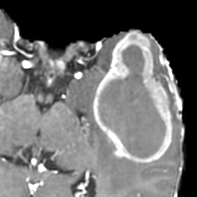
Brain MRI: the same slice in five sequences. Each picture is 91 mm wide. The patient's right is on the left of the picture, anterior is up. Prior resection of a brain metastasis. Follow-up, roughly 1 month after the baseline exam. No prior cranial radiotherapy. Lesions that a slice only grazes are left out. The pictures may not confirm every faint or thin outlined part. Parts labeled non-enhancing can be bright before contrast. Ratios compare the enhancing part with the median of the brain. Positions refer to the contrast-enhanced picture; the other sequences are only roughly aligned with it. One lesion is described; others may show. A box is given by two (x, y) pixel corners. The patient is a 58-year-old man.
T1-weighted post-gadolinium image.
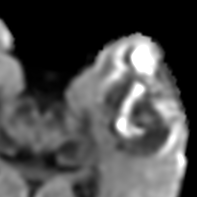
Diffusion-weighted image.
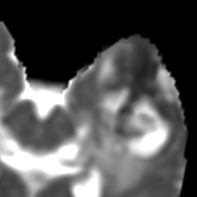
ADC map.
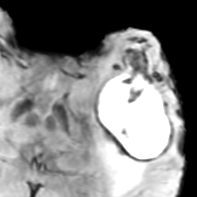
Susceptibility-weighted image.
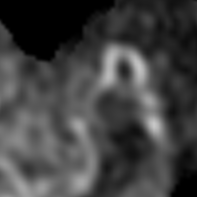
Arterial spin labeling perfusion image.
Findings: There is outlined tumor tissue touching the cavity in the left cerebral hemisphere, measuring 62 × 35 mm. It has a part labeled non-enhancing. Position: box (94, 32)-(172, 164).